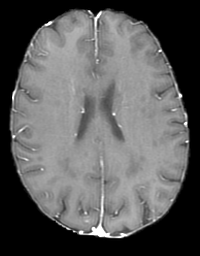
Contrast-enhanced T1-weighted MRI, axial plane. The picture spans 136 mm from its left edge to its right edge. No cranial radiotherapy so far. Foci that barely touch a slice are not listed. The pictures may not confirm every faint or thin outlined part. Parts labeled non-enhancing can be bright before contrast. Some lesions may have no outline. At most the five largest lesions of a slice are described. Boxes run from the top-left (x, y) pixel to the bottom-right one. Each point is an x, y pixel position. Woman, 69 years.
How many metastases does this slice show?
One: 3 mm in the right parieto-occipital region.
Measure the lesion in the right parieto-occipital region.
About 3 mm.
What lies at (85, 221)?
There is a metastasis in the right parieto-occipital region, measuring 3 mm.